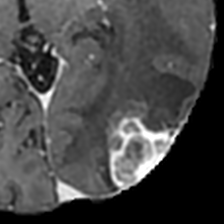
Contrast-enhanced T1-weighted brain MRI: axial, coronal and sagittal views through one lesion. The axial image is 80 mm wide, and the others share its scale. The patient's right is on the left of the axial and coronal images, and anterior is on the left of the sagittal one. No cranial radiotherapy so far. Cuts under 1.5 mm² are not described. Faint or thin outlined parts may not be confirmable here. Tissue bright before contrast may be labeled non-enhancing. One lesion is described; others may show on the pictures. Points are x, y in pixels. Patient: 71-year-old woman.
Axial: 41 × 24 mm, (134, 147).
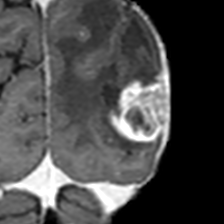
Coronal: 54 × 23 mm, (142, 112).
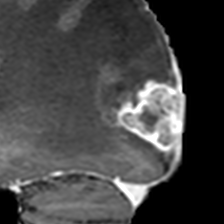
Sagittal: 53 × 31 mm in two parts, parts at (153, 111) and (166, 38).
Findings: There is a metastasis in the left parieto-occipital region. It measures 41 × 24 mm in the axial plane and 54 mm in total height, with a volume of 12 mL. The non-enhancing core makes up 5% of its volume.